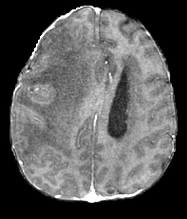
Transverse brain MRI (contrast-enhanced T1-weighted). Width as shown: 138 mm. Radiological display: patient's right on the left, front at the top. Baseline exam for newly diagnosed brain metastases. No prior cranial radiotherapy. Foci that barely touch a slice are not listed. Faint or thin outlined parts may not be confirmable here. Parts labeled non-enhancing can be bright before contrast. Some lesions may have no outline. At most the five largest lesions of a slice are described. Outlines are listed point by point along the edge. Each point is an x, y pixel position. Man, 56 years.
There is a surgical cavity in the right fronto-insular region, 16 × 6 mm on this slice. Position: parts at outline (42, 47) (45, 47) (43, 50) (43, 58) (40, 59) (37, 62) (37, 64) (33, 66) (32, 64) (34, 57) (39, 49) and outline (55, 44) (58, 44) (62, 48) (63, 52) (61, 54) (56, 54) (53, 51) (53, 48). There is a faint lesion in the right parieto-occipital region, measuring 6 × 4 mm. Position: outline (83, 191) (87, 193) (84, 197) (80, 197) (80, 193). A metastatic lesion, 10 × 7 mm, lies in the left parieto-occipital region. Position: outline (112, 187) (117, 192) (112, 197) (111, 195) (106, 195) (104, 193) (106, 188) (108, 189).